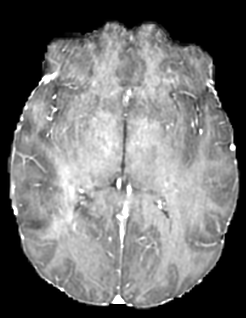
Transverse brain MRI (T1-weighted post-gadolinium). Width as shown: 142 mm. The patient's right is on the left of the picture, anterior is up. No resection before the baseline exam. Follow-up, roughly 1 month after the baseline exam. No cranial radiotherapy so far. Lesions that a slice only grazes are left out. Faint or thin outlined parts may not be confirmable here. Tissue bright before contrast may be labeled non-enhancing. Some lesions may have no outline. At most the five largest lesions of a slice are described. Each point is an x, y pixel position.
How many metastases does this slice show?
One: 10 × 9 mm in the left frontal lobe.
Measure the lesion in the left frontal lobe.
About 10 × 9 mm.
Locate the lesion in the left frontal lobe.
(169, 77).